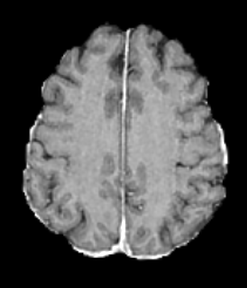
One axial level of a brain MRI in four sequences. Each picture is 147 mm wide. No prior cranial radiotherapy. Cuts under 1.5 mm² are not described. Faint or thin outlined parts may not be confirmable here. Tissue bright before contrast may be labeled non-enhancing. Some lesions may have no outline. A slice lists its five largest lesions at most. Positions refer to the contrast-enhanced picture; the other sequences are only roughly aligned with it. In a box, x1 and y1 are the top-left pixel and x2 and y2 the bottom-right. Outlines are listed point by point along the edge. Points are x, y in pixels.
Contrast-enhanced T1-weighted image.
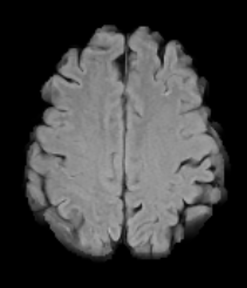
FLAIR image.
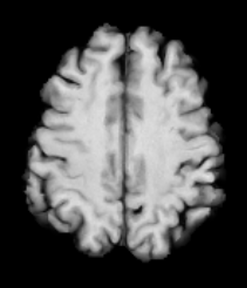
Pre-contrast T1-weighted image.
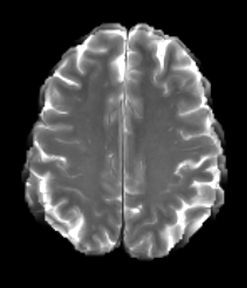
T2-weighted image.
A thin, surface-based enhancing metastasis on both sides of the midline measures 127 mm from end to end in eight parts. Location in the picture: largest parts at outline 30,206 38,206 40,208 40,213 44,216 45,219 48,223 48,227 41,223 39,219 35,216 35,214 29,208 and box x1=75 y1=246 x2=102 y2=258 and box x1=124 y1=250 x2=172 y2=259. At the surface of the right frontal lobe there is a faint lesion, 5 × 3 mm. There is no edema around it at this level. In the picture: box x1=57 y1=60 x2=63 y2=68. There is a plaque-like enhancing deposit over the left frontoparietal region, measuring 28 mm long and up to 4 mm thick. In the picture: outline 217,123 219,123 221,128 223,129 224,143 226,144 226,148 228,152 227,156 228,163 226,166 226,169 223,168 223,161 225,157 223,152 220,149 219,136 217,135 216,131.